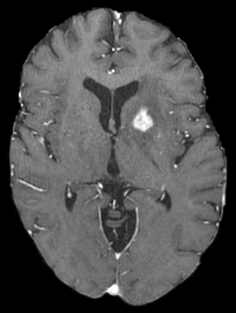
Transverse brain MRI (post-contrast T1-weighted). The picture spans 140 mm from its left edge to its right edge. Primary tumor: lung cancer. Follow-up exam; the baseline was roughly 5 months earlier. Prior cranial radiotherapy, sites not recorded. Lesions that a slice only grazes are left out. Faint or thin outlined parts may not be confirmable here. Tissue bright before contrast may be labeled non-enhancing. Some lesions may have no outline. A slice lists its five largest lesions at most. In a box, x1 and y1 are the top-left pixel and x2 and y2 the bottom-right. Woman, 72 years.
There is an enhancing metastasis in the left deep gray matter, measuring 15 × 14 mm. In the picture: box x1=131 y1=108 x2=154 y2=132.